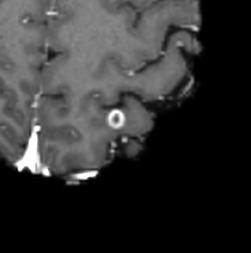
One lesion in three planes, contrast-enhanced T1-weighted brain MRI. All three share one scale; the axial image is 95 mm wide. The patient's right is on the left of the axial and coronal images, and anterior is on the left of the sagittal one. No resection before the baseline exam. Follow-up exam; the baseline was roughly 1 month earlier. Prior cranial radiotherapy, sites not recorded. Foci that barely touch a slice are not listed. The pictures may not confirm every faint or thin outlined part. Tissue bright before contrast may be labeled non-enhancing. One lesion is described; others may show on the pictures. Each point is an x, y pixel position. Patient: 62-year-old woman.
Axial: 8 × 8 mm, (115, 119).
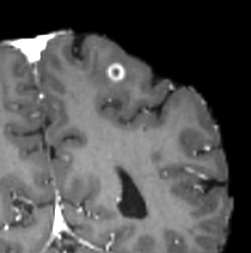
Coronal: 8 × 8 mm, (115, 71).
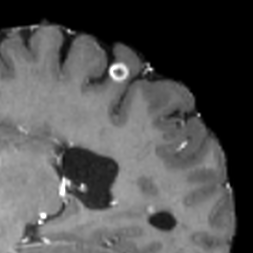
Sagittal: 9 × 8 mm, (118, 72).
{"lesion": "enhancing nodule in the left parietal lobe", "size": "8 × 8 mm axial, 8 mm high, 0.23 mL", "non-enhancing core": "7%"}